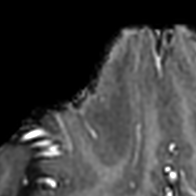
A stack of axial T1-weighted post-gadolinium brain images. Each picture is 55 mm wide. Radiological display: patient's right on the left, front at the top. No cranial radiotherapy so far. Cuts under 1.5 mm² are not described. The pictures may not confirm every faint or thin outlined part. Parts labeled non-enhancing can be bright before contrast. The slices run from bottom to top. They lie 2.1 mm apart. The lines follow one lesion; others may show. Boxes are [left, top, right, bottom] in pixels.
Slice 1: the lesion has no outline here.
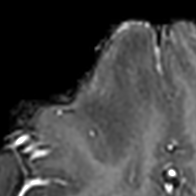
Slice 2: 5 × 3 mm, faint, box [87, 77, 97, 95].
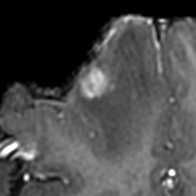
Slice 3: 10 × 9 mm, box [79, 65, 112, 100].
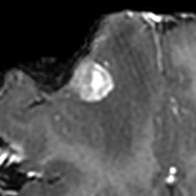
Slice 4: 13 × 12 mm, box [70, 58, 115, 102].
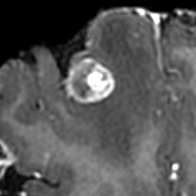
Slice 5: 14 × 13 mm, with a non-enhancing core, box [65, 57, 115, 102].
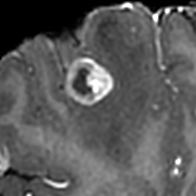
Slice 6: 15 × 13 mm, with a non-enhancing core, box [64, 54, 115, 107].
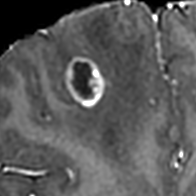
Slice 7: 15 × 12 mm, with a non-enhancing core, box [64, 57, 107, 107].
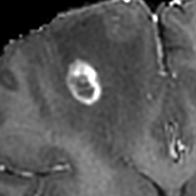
Slice 8: 14 × 10 mm, with a non-enhancing core, box [67, 57, 105, 107].
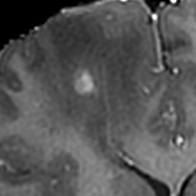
Slice 9: 8 × 7 mm, box [72, 69, 97, 96].
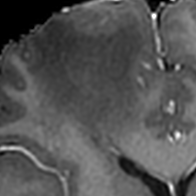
Slice 10: the lesion has no outline here.
{"lesion": "metastasis in the right frontal lobe", "size": "15 × 13 mm axial, 16 mm high, 1.5 mL", "non-enhancing core": "17%"}